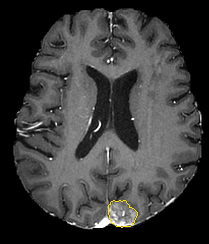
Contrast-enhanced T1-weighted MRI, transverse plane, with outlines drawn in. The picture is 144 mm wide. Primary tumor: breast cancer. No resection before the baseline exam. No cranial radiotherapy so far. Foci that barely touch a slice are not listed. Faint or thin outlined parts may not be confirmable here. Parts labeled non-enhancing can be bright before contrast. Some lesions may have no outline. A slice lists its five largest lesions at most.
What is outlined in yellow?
An enhancing lesion in the left parieto-occipital region measures 21 × 18 mm.